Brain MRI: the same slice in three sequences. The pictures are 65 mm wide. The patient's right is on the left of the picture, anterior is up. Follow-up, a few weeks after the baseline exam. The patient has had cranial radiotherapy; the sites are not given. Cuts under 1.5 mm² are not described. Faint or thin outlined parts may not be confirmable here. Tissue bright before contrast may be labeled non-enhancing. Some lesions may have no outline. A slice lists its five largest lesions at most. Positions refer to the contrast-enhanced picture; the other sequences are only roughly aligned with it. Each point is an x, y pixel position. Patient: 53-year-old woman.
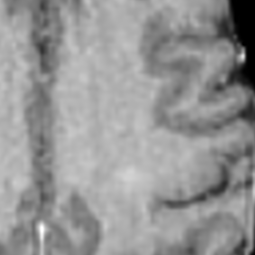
Contrast-enhanced T1-weighted image.
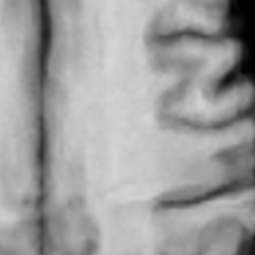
Unenhanced T1-weighted image.
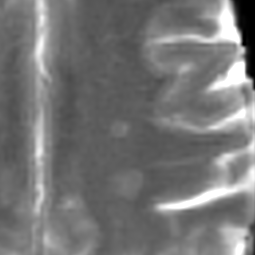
T2-weighted image.
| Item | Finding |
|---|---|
| Lesion 1 | poorly enhancing lesion in the left frontoparietal region, 10 × 8 mm, edema 6 × 3 mm beside it; (134, 178) |